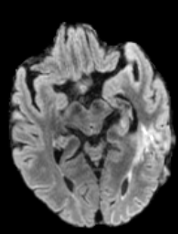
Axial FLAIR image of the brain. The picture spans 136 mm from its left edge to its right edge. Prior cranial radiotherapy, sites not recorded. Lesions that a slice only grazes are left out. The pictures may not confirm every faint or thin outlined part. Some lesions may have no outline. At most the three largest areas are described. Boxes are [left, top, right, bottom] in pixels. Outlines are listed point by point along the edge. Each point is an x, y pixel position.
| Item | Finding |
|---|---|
| Edema 1 | 35 × 28 mm in the left temporal lobe; outline 142,125 147,127 153,125 157,128 161,129 163,133 167,135 166,137 169,138 169,148 167,152 165,151 165,146 160,141 156,140 155,138 151,138 150,142 147,145 146,148 146,150 149,154 145,153 144,154 144,161 138,163 137,165 133,165 133,161 135,158 135,154 137,152 138,137 140,136 141,126 |
| Edema 2 | 11 × 6 mm; box [149, 154, 163, 162] |